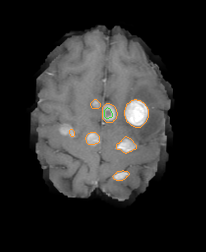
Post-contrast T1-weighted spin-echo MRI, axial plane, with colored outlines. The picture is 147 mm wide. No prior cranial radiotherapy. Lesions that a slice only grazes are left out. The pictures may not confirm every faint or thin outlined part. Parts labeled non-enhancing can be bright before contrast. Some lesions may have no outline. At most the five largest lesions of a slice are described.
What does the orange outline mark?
An enhancing nodule, 10 × 9 mm, lies in the right frontal lobe. An enhancing metastasis, 14 × 11 mm, lies in the left frontal lobe. It has a non-enhancing center. An enhancing metastasis in the left frontoparietal region measures 12 × 6 mm. In the left frontal lobe there is a metastasis, 14 × 11 mm. There is a metastatic lesion in the left frontal lobe, measuring 20 × 17 mm.
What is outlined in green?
The non-enhancing core, 7 × 5 mm.